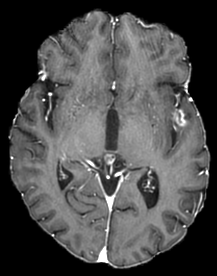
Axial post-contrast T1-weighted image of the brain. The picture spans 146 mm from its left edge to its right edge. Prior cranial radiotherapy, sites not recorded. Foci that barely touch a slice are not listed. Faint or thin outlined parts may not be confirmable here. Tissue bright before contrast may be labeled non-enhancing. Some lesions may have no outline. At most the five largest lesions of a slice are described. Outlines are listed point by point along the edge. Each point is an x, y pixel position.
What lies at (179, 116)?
In the left temporo-insular region there is enhancing tissue at the cavity margin, 13 × 9 mm.
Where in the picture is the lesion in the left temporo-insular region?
Outline 176,109 183,109 183,111 186,114 185,118 187,120 189,120 186,126 178,126 174,121 174,112.